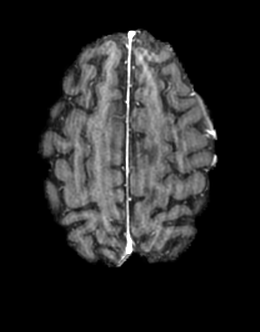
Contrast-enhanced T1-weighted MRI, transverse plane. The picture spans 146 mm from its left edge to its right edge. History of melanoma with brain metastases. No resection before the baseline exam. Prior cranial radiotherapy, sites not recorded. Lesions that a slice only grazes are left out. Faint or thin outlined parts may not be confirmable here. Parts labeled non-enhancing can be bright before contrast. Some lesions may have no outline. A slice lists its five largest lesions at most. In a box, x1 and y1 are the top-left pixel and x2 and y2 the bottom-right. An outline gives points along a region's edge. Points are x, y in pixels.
There is a sheet-like enhancing lesion over the left frontal region, measuring 40 mm from end to end in two parts. In the picture: parts at outline 198,96 204,100 206,110 210,116 210,119 212,121 213,126 216,131 217,138 216,140 211,136 204,137 204,134 209,126 207,121 204,117 204,114 201,108 201,104 197,101 and box x1=212 y1=155 x2=217 y2=166.